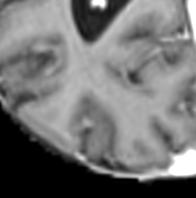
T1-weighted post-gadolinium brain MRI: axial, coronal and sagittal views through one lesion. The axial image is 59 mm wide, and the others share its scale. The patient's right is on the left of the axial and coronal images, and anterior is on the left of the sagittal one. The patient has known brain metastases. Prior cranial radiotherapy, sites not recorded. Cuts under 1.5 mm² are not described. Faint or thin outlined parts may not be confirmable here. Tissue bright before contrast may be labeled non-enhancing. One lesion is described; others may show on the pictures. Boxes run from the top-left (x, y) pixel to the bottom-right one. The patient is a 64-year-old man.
Axial: 6 × 3 mm, faint, box (78, 116) to (96, 127).
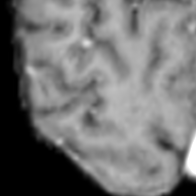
Coronal: 5 × 3 mm, box (78, 41) to (95, 48).
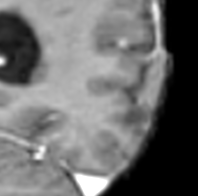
Sagittal: 4 mm, box (116, 41) to (127, 48).
There is a metastasis in the right parieto-occipital region. Overall size: 6 × 3 mm axially, 2 mm craniocaudally; volume 0.02 mL.